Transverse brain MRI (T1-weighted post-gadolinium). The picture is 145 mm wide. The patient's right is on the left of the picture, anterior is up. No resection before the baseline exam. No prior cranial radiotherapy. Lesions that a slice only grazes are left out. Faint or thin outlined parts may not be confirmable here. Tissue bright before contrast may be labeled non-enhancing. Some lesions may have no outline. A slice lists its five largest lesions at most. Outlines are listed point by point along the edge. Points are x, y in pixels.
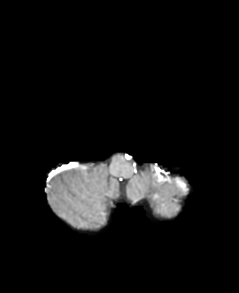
{"lesion 1": "enhancing lesion in the left cerebellar hemisphere, 5 × 5 mm; outline 155,193 159,194 160,199 153,200 153,195"}